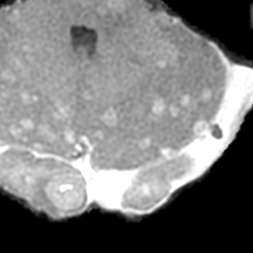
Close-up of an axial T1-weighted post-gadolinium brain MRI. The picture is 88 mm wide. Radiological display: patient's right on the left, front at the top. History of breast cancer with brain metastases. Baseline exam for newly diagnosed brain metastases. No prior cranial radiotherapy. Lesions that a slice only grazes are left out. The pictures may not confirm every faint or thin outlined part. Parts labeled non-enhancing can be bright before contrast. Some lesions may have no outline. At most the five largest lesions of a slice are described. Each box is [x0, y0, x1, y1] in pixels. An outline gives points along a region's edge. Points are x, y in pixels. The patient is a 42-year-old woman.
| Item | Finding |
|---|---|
| Lesion 1 | lesion in the right cerebellar hemisphere, 39 × 24 mm in seven parts in the part shown, faint; largest parts at outline 14,58 19,58 24,68 14,73 16,80 13,82 2,78 2,74 13,68 and box [6, 120, 34, 138] and box [52, 98, 70, 120] |
| Lesion 2 | faint lesion in the right cerebellar hemisphere, 6 × 4 mm; box [20, 92, 38, 104] |
| Lesion 3 | enhancing metastasis near the tentorium on the right, 10 × 9 mm; box [49, 183, 78, 208] |
| Lesion 4 | lesion in the left cerebellar hemisphere, 41 × 32 mm in 12 parts; largest parts at box [100, 107, 118, 126] and box [148, 97, 167, 120] and box [190, 116, 206, 139] |
| Lesion 5 | faint lesion near the tentorium on the left, 5 mm; box [202, 88, 212, 101] |